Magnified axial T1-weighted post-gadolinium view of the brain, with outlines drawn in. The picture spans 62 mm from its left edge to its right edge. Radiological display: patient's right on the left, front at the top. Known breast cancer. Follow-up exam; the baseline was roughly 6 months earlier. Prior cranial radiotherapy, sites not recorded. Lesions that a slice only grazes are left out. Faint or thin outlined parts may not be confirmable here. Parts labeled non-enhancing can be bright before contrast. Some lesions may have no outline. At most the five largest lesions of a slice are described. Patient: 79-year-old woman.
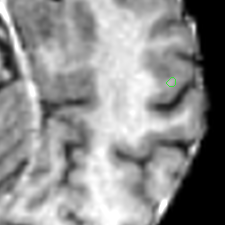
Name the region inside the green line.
A lesion, 2 mm, lies in the left temporal lobe. It barely stands out from the surrounding brain here.